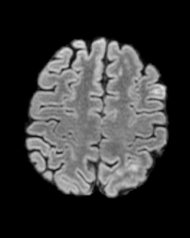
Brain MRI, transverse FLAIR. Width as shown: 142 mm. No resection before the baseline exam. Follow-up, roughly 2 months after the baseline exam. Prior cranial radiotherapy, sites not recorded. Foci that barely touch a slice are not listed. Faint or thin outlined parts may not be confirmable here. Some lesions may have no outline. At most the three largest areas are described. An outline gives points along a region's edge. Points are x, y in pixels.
- Bright signal of 11 × 10 mm, edema or treatment change, lies around a 6 × 5 mm lesion in the left frontal lobe. Extent of the bright signal: outline 158,85 161,85 159,90 160,92 163,95 165,95 163,99 158,99 151,93 151,90 156,88.
- Bright signal of 16 × 6 mm, edema or treatment change, borders an 11 × 9 mm lesion in the left parietal lobe. Extent of the bright signal: outline 132,163 138,164 138,169 134,167 130,167 128,168 123,174 118,174 117,171 122,168 126,164 131,164.